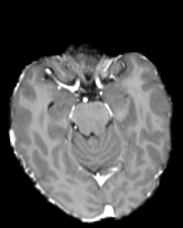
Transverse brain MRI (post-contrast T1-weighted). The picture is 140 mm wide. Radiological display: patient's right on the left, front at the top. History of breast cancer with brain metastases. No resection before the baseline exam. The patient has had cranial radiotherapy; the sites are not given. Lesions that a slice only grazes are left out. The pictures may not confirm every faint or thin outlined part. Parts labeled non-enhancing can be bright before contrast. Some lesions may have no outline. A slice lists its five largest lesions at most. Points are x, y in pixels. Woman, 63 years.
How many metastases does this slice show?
Two: 87 mm from end to end in two parts on the right and 31 mm long and up to 3 mm thick over the right frontotemporal region.
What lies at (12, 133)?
A thin, surface-based enhancing metastasis on the right measures 87 mm from end to end in two parts.